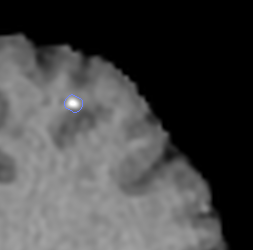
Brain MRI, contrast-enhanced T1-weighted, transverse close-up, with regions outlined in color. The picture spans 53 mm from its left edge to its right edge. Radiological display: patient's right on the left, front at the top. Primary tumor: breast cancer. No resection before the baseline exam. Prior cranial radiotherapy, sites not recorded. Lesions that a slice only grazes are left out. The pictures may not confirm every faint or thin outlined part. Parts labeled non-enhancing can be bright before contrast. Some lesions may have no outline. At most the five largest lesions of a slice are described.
Blue: tumor.
In the left frontal lobe there is an enhancing metastasis, 4 mm.